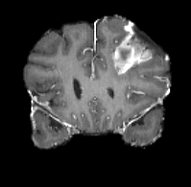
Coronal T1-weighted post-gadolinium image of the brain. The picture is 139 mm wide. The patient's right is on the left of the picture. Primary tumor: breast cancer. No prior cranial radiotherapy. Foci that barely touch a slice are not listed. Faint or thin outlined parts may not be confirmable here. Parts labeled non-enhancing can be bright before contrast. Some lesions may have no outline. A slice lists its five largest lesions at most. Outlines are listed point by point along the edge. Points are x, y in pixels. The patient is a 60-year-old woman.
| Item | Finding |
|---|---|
| Cavity | in the left frontal lobe, 34 × 26 mm; outline 130,37 141,40 145,46 149,47 148,64 137,68 131,74 124,74 123,79 118,80 113,74 113,60 110,58 113,55 115,48 123,40 |
| Lesion 1 | enhancement along the surgical cavity in the left frontal lobe, 16 × 3 mm in two parts; parts at outline 117,44 118,47 115,47 and outline 129,34 134,34 131,38 124,40 123,41 123,43 119,45 120,43 120,41 121,41 122,39 124,39 125,37 |